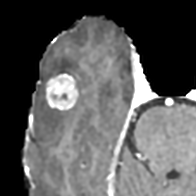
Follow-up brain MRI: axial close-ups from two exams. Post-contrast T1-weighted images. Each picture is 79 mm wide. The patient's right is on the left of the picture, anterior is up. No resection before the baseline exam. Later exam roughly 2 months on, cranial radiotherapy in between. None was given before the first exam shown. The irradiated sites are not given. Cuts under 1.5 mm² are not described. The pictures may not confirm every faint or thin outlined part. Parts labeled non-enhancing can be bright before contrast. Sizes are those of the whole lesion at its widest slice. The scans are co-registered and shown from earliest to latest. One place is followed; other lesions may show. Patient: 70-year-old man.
First exam: 16 × 15 mm, 1.8 mL.
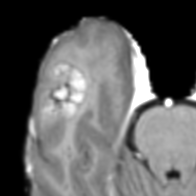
Second exam: 27 × 20 mm, 4.5 mL.
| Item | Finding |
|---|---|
| Lesion | metastasis in the right temporal lobe |
| Second exam | is larger: 27 mm, previously 16 mm (volume 1.8 to 4.5 mL) |